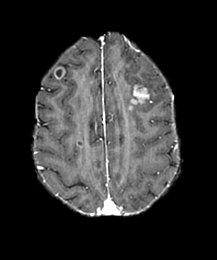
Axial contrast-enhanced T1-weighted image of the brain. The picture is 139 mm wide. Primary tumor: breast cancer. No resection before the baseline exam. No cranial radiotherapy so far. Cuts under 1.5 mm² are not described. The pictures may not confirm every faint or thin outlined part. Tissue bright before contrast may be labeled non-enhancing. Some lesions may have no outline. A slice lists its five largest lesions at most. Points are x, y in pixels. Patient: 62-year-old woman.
Findings: An enhancing metastasis, 9 × 8 mm, lies in the right frontal lobe. A non-enhancing core lies within it. Position: (59, 72). A lesion, 6 × 5 mm, lies in the right frontal lobe. In the picture: (79, 143). A metastasis in the left frontal lobe measures 19 × 13 mm in two parts. Location in the picture: parts at (130, 108) and (140, 92).
Impression: Multiple brain metastases.